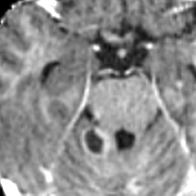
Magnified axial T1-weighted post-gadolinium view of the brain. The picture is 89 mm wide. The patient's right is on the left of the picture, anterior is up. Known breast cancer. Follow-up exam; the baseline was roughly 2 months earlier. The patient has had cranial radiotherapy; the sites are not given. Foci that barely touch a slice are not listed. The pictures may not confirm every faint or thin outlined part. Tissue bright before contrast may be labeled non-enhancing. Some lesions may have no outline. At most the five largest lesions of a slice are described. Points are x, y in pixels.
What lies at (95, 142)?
A centrally non-enhancing metastasis, 16 × 13 mm, lies in the right posterior fossa. It is ring-enhancing.
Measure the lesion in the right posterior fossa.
About 16 × 13 mm.
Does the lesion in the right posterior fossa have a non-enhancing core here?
Yes, a non-enhancing core is outlined in it.